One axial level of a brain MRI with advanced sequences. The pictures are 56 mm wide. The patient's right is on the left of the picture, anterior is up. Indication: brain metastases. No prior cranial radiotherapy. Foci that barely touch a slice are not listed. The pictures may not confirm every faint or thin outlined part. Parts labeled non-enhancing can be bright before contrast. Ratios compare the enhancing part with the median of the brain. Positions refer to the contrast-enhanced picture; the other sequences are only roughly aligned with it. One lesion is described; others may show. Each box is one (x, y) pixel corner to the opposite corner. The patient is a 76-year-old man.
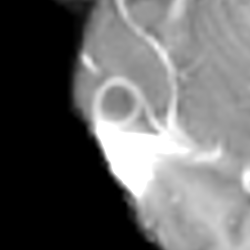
Post-contrast T1-weighted image.
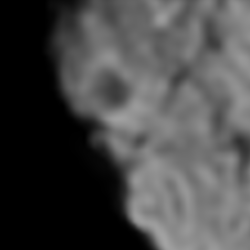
Diffusion-weighted image.
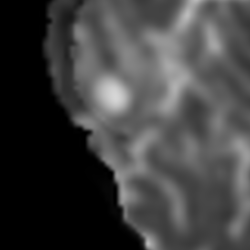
ADC map.
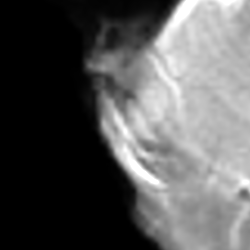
Susceptibility-weighted image.
A ring-enhancing lesion in the right temporal lobe measures 14 × 12 mm. A rim of enhancement surrounds a non-enhancing core. In the picture: box (92, 77) to (146, 130). The ADC of the enhancing part is about 1.4 times that of brain.